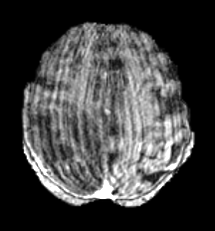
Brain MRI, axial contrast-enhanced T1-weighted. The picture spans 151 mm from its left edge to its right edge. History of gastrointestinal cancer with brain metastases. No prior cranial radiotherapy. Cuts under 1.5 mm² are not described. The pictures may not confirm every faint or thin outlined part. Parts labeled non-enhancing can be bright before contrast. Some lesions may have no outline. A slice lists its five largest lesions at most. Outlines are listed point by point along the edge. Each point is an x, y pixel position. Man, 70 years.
There is a surgical cavity in the right frontoparietal region, 15 × 11 mm on this slice. Position: outline 78,156 89,157 96,165 95,169 88,169 87,172 81,170 79,167 75,165.